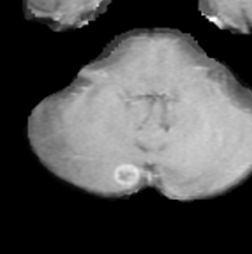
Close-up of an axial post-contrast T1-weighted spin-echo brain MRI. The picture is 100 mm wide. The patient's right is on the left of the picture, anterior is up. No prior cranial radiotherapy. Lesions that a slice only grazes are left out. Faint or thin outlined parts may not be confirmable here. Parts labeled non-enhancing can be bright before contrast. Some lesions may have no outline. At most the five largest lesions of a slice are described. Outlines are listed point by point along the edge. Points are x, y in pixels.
There is an enhancing nodule in the right cerebellar hemisphere, measuring 12 × 11 mm. Location in the picture: outline 124,163 136,166 144,173 141,184 133,192 121,189 113,177.